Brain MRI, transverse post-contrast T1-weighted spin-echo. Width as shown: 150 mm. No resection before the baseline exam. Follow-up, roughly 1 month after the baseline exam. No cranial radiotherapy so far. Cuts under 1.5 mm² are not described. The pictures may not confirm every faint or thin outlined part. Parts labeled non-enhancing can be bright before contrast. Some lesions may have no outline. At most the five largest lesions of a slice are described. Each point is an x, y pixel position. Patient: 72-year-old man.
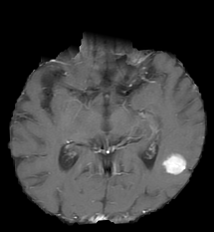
{"lesion 1": "metastasis in the left temporoparietal region, 18 × 17 mm; (174, 164)"}